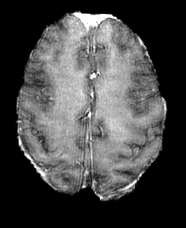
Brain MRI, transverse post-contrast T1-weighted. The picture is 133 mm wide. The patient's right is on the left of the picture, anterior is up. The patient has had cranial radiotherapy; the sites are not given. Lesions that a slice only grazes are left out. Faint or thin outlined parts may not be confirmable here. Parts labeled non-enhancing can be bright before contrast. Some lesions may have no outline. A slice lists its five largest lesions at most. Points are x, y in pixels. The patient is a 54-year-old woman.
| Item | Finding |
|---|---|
| Lesions on this slice | 3 |
| Lesion 1 | thin, surface-based enhancing metastasis over the right frontoparietal region, 50 mm from end to end in three parts; parts at (39, 170) and (20, 119) and (20, 127) |
| Lesion 2 | plaque-like enhancing deposit over the left frontal region, 23 mm long and up to 3 mm thick; (141, 42) |
| Lesion 3 | sheet-like enhancing lesion over the left frontal region, 16 mm long and up to 3 mm thick; (163, 100) |